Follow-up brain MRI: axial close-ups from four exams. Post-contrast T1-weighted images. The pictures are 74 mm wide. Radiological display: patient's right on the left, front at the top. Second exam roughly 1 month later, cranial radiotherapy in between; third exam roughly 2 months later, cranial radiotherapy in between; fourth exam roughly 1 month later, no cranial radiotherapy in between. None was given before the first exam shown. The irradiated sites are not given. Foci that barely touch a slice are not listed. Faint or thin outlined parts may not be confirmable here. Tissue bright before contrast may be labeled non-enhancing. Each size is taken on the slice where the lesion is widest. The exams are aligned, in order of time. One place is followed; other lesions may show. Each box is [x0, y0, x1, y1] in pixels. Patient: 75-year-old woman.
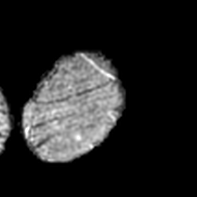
First exam: 3 mm, 0.01 mL, box [74, 133, 81, 141].
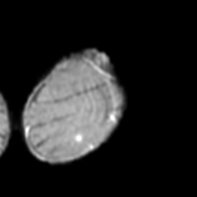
Second exam: 5 mm, 0.03 mL, box [74, 133, 83, 143].
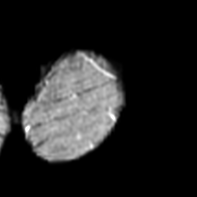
Third exam: 4 mm, 0.02 mL, faint, box [75, 132, 83, 142].
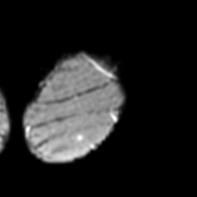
Fourth exam: 4 mm, 0.01 mL, box [76, 135, 83, 143].
The images follow a lesion in the left cerebellar hemisphere. On the second exam, it measures 5 mm, previously 3 mm (volume 0.01 to 0.03 mL). On the third exam, it measures 4 mm against 5 mm before (volume 0.03 to 0.02 mL). On the fourth exam, it measures 4 mm against 4 mm before (volume 0.02 to 0.01 mL).